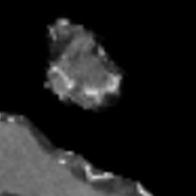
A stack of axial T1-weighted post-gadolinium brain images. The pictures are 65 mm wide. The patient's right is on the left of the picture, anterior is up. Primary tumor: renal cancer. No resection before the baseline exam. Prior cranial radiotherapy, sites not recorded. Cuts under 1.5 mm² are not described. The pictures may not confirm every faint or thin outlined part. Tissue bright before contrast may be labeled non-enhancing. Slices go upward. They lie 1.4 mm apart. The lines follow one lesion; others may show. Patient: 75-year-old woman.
Slice 1: the lesion has no outline here.
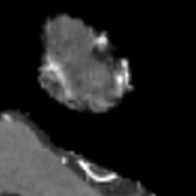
Slice 2: 12 mm long and up to 5 mm thick.
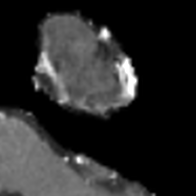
Slice 3: 15 × 8 mm.
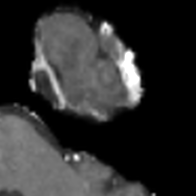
Slice 4: 21 mm long and up to 7 mm thick.
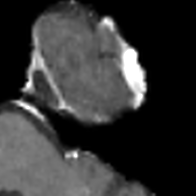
Slice 5: 24 mm long and up to 6 mm thick.
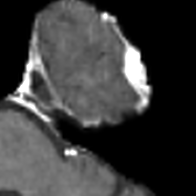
Slice 6: 23 mm long and up to 7 mm thick.
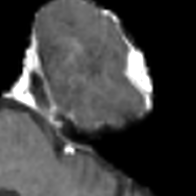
Slice 7: 26 mm long and up to 6 mm thick.
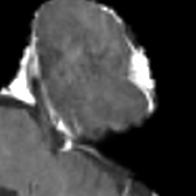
Slice 8: 24 mm long and up to 6 mm thick.
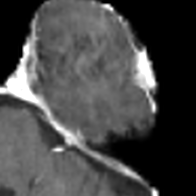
Slice 9: 21 mm long and up to 7 mm thick.
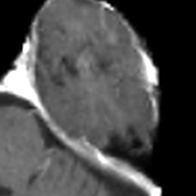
Slice 10: 21 mm long and up to 5 mm thick.
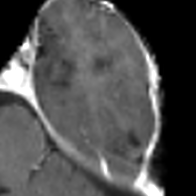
Slice 11: the lesion has no outline here.
There is a plaque-like enhancing deposit over the left temporal region. It extends over 26 mm in the axial plane and 13 mm in height; volume 1.1 mL.